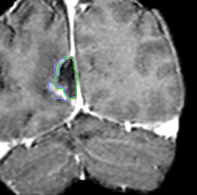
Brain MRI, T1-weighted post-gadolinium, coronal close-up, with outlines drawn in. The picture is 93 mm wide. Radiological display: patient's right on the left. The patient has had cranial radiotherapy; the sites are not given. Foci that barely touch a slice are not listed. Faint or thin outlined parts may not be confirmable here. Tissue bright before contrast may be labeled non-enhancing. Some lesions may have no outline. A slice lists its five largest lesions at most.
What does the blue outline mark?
Enhancing tissue at the cavity margin in the right parieto-occipital region measures 20 × 9 mm in two parts.
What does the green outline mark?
There is a surgical cavity in the right parieto-occipital region, 19 × 10 mm on this slice.